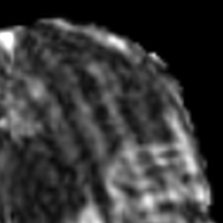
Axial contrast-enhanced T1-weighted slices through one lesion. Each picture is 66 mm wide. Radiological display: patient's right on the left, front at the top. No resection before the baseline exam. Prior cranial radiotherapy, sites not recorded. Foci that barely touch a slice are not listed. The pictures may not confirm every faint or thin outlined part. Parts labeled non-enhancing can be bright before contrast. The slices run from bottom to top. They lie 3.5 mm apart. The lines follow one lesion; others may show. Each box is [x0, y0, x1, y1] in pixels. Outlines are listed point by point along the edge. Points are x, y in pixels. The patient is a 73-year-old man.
Slice 1: the lesion has no outline here.
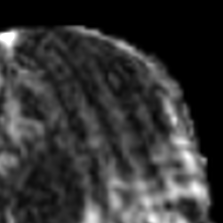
Slice 2: 4 mm, box [139, 58, 152, 66].
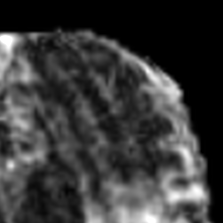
Slice 3: 28 mm long and up to 4 mm thick, outline 119,49 129,49 131,53 143,56 146,63 153,64 156,75 172,89 177,90 177,99 186,108 185,118 179,117 163,101 162,91 156,89 153,82 135,64 119,54.
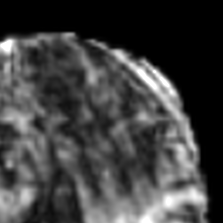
Slice 4: 34 mm long and up to 4 mm thick, outline 109,49 121,49 125,56 129,56 134,63 142,65 148,74 159,82 163,89 167,90 170,99 177,105 178,110 184,114 189,128 188,134 179,133 176,122 171,119 169,112 156,101 153,92 142,80 132,77 132,73 127,66 118,63 116,59 109,56.
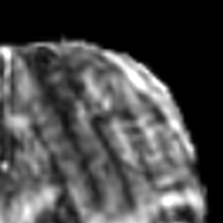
Slice 5: 40 mm long and up to 4 mm thick, outline 102,49 115,56 121,56 125,63 136,66 137,75 142,77 149,87 153,87 158,96 167,97 170,106 177,112 179,124 184,128 187,140 193,144 192,151 179,147 169,119 160,106 148,103 132,86 131,81 119,72 122,68 101,55.
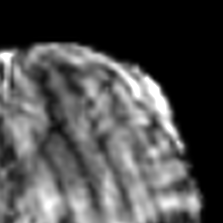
Slice 6: 27 mm long and up to 4 mm thick, outline 108,63 124,66 130,72 130,75 137,79 140,88 146,94 156,98 161,107 167,111 172,129 163,129 160,120 153,112 148,110 144,104 132,100 129,91 125,89 124,83 108,69.
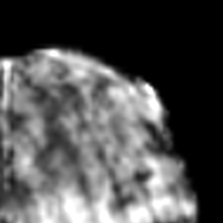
Slice 7: 31 mm from end to end in two parts, parts at outline 78,56 90,58 94,63 108,66 110,70 118,74 117,80 104,78 99,73 85,70 77,64 and outline 115,81 128,82 131,86 136,87 137,95 160,118 160,124 150,125 144,116 138,112 136,105 126,101 122,91 114,88 113,83.
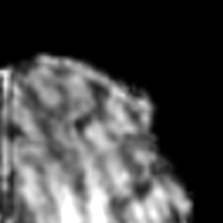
Slice 8: 8 × 5 mm, outline 110,87 124,89 125,92 132,97 132,102 130,104 120,104 115,101 109,101 108,98 113,93.
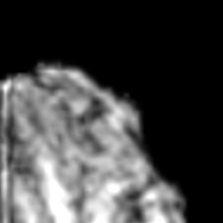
Slice 9: 4 mm, box [109, 101, 124, 104].
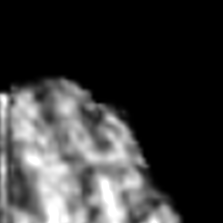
Slice 10: the lesion has no outline here.
{"lesion": "plaque-like enhancing deposit over the left frontal region", "size": "40 mm in the axial plane and 26 mm in height, 1.8 mL"}